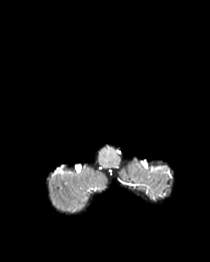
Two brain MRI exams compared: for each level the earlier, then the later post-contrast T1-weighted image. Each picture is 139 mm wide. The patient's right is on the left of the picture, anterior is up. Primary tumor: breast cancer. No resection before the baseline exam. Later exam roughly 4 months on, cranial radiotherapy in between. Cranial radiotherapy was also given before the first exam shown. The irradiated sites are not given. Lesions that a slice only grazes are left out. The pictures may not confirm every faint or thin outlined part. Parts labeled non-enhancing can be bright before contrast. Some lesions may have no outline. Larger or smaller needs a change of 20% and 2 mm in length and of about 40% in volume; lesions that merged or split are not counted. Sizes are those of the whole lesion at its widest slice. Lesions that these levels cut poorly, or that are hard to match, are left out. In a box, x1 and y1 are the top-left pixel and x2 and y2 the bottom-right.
Level 1, earlier: lesion in the right cerebellar hemisphere, 7 mm, faint, box x1=65 y1=181 x2=68 y2=184; lesion in the left cerebellar hemisphere, 3 mm, box x1=163 y1=193 x2=166 y2=196.
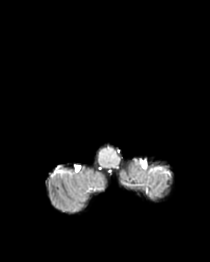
Level 1, later: the lesion in the right cerebellar hemisphere has no outline now; it measured 7 mm; the lesion in the left cerebellar hemisphere is not outlined any more (3 mm before).
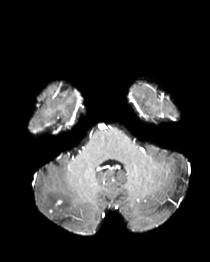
Level 2, earlier: lesion in the right cerebellar hemisphere, 16 mm, parts at box x1=49 y1=210 x2=53 y2=214 and box x1=53 y1=200 x2=63 y2=210; lesion in the cerebellum near the midline, 3 mm, box x1=112 y1=179 x2=115 y2=181; lesion in the left cerebellar hemisphere, 2 mm, faint, box x1=153 y1=195 x2=155 y2=197.
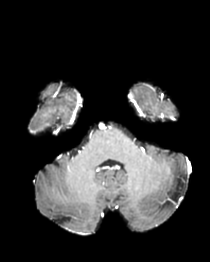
Level 2, later: the lesion in the right cerebellar hemisphere decreased from 16 to 4 mm (volume 0.30 to 0.007 mL), box x1=52 y1=205 x2=55 y2=210; the lesion in the cerebellum near the midline is no longer outlined (previously 3 mm); the lesion in the left cerebellar hemisphere has no outline now; it measured 2 mm.
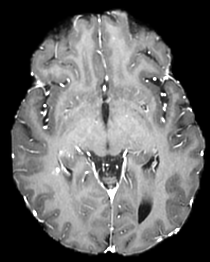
Level 3, earlier: lesion in the right cerebral hemisphere, 7 mm, box x1=52 y1=168 x2=60 y2=175; lesion in the left frontal lobe, 2 mm, faint, box x1=113 y1=37 x2=115 y2=39; lesion in the right temporo-occipital region, 2 mm, faint, box x1=53 y1=196 x2=55 y2=198.
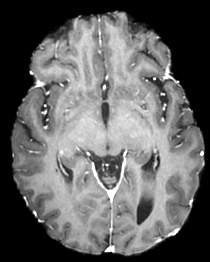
Level 3, later: the lesion in the right cerebral hemisphere is no longer outlined (previously 7 mm); the lesion in the left frontal lobe has no outline now; it measured 2 mm; the lesion in the right temporo-occipital region is no longer outlined (previously 2 mm).
Findings: Among the lesions described: one smaller and seven no longer outlined.